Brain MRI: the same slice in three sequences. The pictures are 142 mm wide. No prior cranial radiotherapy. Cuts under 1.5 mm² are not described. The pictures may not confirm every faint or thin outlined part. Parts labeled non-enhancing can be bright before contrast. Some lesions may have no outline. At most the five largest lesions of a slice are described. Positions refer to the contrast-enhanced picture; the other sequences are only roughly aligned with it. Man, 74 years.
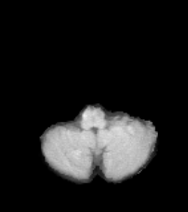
Pre-contrast T1-weighted image.
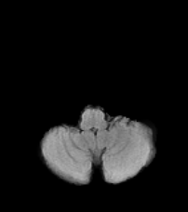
T2 FLAIR image.
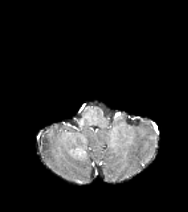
Post-contrast T1-weighted image.
- There is an enhancing lesion in the right cerebellar hemisphere, measuring 14 × 9 mm. No surrounding edema is seen on this slice.